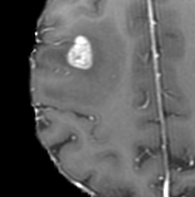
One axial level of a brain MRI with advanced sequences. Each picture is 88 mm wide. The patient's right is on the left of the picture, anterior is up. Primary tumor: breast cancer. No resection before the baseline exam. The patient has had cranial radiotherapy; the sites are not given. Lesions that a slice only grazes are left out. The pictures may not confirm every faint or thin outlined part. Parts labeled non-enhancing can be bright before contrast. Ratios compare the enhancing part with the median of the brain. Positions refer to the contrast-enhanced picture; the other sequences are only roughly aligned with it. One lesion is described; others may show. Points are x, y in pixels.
T1-weighted post-gadolinium image.
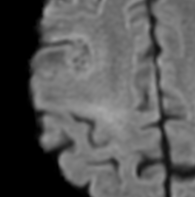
Diffusion-weighted image.
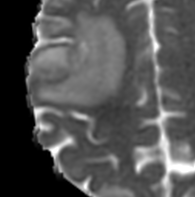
ADC map.
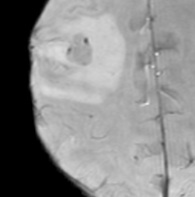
Susceptibility-weighted image.
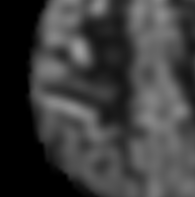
ASL perfusion image.
There is an enhancing lesion in the right frontal lobe, measuring 17 × 13 mm. In the picture: (80, 55). The ADC of the enhancing part is about 1.4 times that of brain. There is no marked susceptibility signal loss in it. The ASL signal of the enhancing part is about 1.2 times that of brain.